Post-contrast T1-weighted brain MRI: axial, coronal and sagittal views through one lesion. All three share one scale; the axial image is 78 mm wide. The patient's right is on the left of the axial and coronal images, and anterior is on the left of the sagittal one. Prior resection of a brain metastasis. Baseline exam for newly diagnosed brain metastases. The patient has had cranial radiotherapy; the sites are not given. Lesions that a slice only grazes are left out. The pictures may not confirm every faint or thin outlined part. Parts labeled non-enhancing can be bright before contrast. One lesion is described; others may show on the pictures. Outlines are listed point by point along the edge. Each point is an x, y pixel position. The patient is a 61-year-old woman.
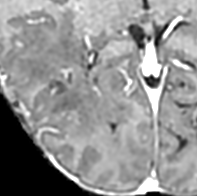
Axial: 7 × 5 mm, outline 68,64 71,64 74,70 72,73 68,75 68,80 63,80 63,77 60,70 62,68 66,69 68,67.
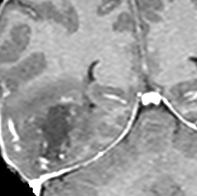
Coronal: 9 × 5 mm in two parts, parts at outline 62,96 71,96 74,102 71,104 63,103 59,100 and outline 74,110 75,111 75,115 74,116 72,115 72,111.
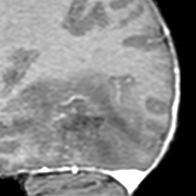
Sagittal: 13 × 7 mm in three parts, parts at outline 73,94 82,94 85,98 77,98 68,105 59,104 66,100 and outline 62,112 65,113 65,116 61,118 59,116 and outline 71,107 77,107 77,112 72,112.
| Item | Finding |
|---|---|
| Lesion | enhancement along the surgical cavity in the right cerebral hemisphere |
| Size | 7 mm in the axial plane and 8 mm in height, 0.09 mL |